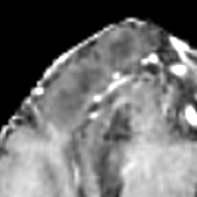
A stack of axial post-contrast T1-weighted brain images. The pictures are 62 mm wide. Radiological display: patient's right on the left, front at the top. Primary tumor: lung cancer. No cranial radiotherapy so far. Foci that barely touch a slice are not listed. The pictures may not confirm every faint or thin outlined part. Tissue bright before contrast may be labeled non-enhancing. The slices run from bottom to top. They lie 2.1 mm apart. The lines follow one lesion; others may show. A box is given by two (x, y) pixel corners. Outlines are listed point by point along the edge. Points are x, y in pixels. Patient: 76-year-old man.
Slice 1: the lesion has no outline here.
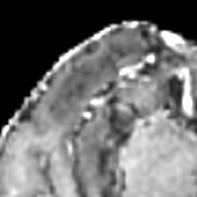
Slice 2: 6 × 4 mm, faint, outline (118, 102) (132, 106) (132, 116) (125, 112) (119, 112) (115, 108).
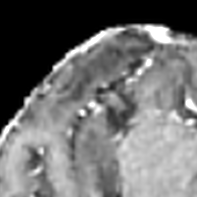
Slice 3: 8 × 4 mm, faint, outline (110, 91) (123, 102) (125, 106) (124, 110) (120, 110) (117, 106) (110, 105) (105, 100) (104, 95) (108, 94).
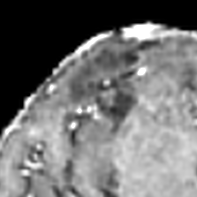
Slice 4: 5 mm, box (102, 90)-(116, 97).
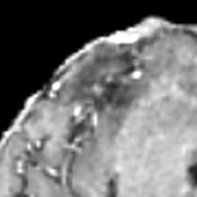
Slice 5: 4 mm, box (94, 84)-(102, 94).
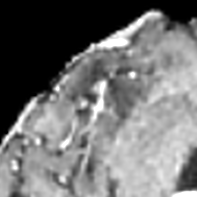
Slice 6: 3 mm, box (91, 82)-(97, 90).
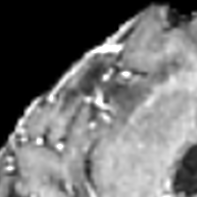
Slice 7: the lesion has no outline here.
- There is enhancing tissue at the cavity margin in the right cerebral hemisphere.
- It extends over 8 mm in the axial plane and 11 mm in height; volume 0.12 mL.